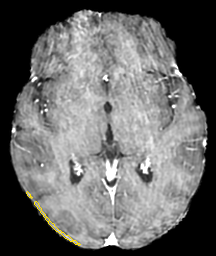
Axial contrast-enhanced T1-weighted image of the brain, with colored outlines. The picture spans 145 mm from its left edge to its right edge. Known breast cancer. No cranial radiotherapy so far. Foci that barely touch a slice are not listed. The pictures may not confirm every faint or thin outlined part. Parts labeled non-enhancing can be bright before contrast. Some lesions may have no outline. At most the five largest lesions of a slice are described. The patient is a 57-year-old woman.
Yellow: tumor.
{"outlined lesions": 2, "lesion 1": "sheet-like enhancing lesion over the right temporoparietal region, 4 mm", "lesion 2": "sheet-like enhancing lesion over the right parieto-occipital region, 42 mm from end to end in two parts"}